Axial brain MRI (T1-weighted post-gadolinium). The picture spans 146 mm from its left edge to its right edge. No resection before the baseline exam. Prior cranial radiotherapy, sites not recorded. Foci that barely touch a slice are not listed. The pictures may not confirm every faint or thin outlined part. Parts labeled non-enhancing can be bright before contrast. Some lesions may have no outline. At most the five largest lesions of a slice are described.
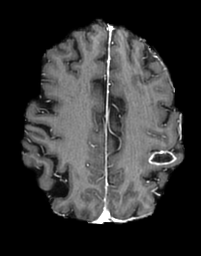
There is a ring-enhancing lesion in the left frontoparietal region, measuring 21 × 12 mm. It is ring-enhancing.